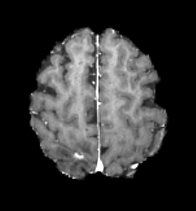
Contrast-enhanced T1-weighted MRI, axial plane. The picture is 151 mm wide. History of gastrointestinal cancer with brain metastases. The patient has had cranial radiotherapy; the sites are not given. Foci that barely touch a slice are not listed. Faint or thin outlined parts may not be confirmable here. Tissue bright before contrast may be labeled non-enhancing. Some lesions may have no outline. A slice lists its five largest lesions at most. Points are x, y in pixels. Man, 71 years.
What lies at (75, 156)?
Over the right frontoparietal region there is enhancement along the surgical cavity, 10 mm from end to end in two parts.